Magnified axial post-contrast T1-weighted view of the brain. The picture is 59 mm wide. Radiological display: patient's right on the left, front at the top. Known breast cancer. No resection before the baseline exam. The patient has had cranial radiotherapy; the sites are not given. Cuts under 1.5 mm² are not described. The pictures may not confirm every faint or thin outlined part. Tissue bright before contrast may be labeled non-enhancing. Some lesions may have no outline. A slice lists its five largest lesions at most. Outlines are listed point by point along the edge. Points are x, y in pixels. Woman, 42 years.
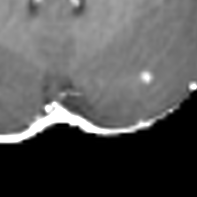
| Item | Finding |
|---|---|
| Lesion 1 | enhancing metastasis in the left cerebellar hemisphere, 5 × 4 mm; outline (144, 69) (154, 73) (154, 80) (148, 86) (143, 86) (140, 81) (140, 72) |